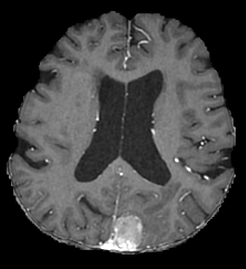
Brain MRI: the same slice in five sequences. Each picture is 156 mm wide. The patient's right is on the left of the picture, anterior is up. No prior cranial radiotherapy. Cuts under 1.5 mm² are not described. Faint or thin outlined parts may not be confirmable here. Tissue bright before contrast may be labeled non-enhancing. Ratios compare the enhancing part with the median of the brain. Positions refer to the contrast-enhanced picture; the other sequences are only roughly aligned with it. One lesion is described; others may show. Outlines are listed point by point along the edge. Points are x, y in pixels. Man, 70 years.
Post-contrast T1-weighted image.
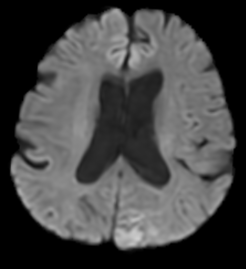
Diffusion-weighted image.
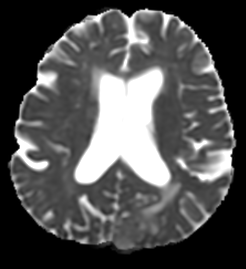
ADC map.
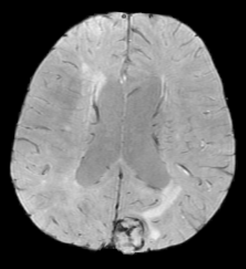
Susceptibility-weighted image.
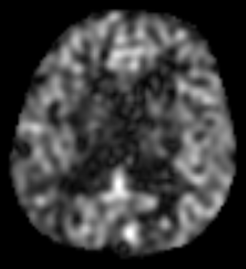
ASL perfusion image.
In the left parieto-occipital region there is an enhancing mass, 26 × 21 mm. In the picture: outline 122,215 136,215 142,221 143,238 135,252 119,252 113,246 113,226. The ADC of the enhancing part is about 1.1 times that of brain. The ASL signal of the enhancing part is about 1.2 times that of brain.